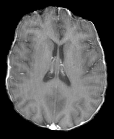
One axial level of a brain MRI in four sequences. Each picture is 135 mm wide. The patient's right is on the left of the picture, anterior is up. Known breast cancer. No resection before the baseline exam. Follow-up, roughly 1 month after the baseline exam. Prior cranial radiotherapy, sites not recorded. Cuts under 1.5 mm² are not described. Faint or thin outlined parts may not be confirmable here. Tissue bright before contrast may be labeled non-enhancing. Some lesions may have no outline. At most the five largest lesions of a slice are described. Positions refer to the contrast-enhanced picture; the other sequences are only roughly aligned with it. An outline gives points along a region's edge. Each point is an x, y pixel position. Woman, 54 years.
Post-contrast T1-weighted image.
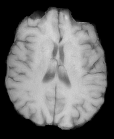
Unenhanced T1-weighted image.
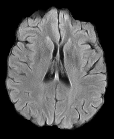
T2 FLAIR image.
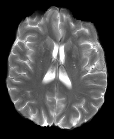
T2-weighted image.
Findings: A thin, surface-based enhancing metastasis, 96 mm long and up to 5 mm thick, lies over the right cerebral hemisphere. In the picture: (15, 36). A plaque-like enhancing deposit, 146 mm from end to end in three parts, lies over the left cerebral hemisphere. Position: parts at outline 60,8 66,8 71,12 71,14 72,16 70,16 65,10 and (102, 95) and outline 92,23 97,30 98,36 100,38 101,45 104,51 104,59 106,66 102,63 102,57 103,56 101,53 100,46 97,41 97,36 95,33 94,28 92,27.
Impression: Multiple brain metastases.